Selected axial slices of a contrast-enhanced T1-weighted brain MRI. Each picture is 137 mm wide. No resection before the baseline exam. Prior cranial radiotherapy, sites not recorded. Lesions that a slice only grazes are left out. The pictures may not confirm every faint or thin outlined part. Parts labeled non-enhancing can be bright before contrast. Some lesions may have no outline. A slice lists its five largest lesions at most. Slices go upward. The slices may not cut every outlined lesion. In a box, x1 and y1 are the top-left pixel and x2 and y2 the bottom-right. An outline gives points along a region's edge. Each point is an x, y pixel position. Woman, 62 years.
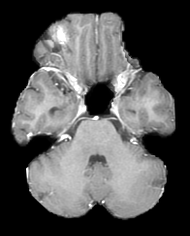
Slice 1: No metastasis is outlined at this level.
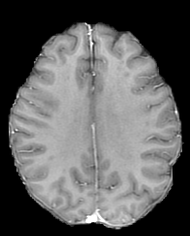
Slice 2: No metastasis recorded here.
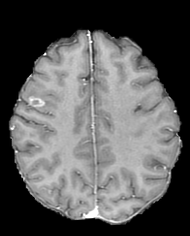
Slice 3: Metastasis in the right frontal lobe, 14 × 8 mm, outline 30,96 42,98 46,104 41,108 31,107 28,104 28,98.
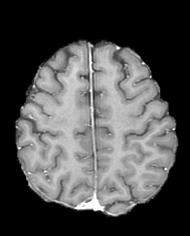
Slice 4: No lesion marked on this slice.
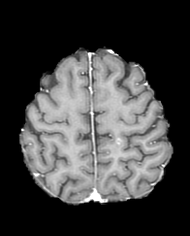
Slice 5: Metastasis in the left frontoparietal region, 6 × 6 mm, outline 116,138 122,138 123,143 121,145 116,144.
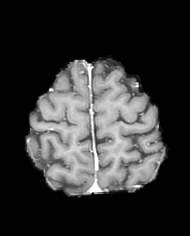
Slice 6: Enhancing metastasis in the right frontoparietal region, 3 mm, box x1=50 y1=128 x2=54 y2=130; metastatic lesion in the left frontoparietal region, 2 mm, box x1=120 y1=122 x2=122 y2=124.
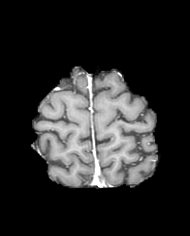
Slice 7: Metastatic lesion in the left frontoparietal region, 5 mm, (120, 122).
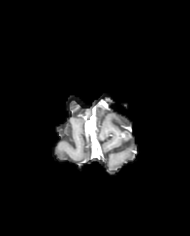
Slice 8: Metastasis in the left frontoparietal region, 7 × 6 mm, (123, 135).
{"metastases": "5, total 0.71 mL", "largest by volume": "14 × 8 mm in the right frontal lobe"}